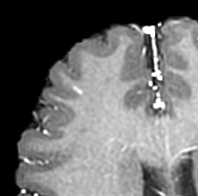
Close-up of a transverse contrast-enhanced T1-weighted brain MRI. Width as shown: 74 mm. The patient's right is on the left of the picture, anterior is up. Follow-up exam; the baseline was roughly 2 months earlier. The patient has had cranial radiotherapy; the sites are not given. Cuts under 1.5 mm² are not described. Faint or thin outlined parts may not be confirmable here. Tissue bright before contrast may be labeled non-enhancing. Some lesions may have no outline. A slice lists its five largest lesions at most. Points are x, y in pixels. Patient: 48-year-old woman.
- An enhancing metastasis, 4 mm, lies in the right frontal lobe. In the picture: (76, 89).